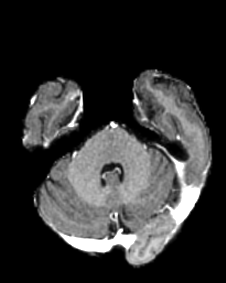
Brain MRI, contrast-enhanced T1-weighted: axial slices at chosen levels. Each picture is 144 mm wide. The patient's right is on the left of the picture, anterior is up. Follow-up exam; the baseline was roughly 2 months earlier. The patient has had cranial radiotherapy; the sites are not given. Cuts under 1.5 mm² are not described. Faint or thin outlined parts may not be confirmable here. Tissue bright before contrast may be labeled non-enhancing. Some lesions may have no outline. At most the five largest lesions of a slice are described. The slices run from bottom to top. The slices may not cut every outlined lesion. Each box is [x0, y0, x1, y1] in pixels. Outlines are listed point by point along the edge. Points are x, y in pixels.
Slice 1: Metastatic lesion in the right temporal region, 8 × 4 mm.
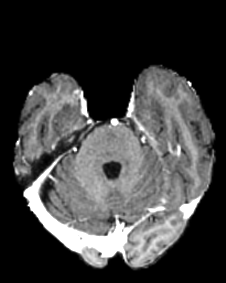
Slice 2: Enhancing lesion in the right temporal region, 4 mm; enhancing metastasis near the tentorium on the right, 2 mm.
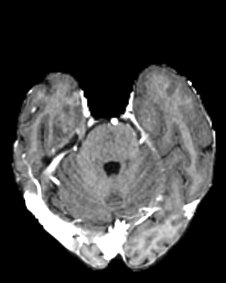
Slice 3: Metastasis in the right temporal lobe, 4 mm; enhancing metastasis near the tentorium on the right, 2 mm.
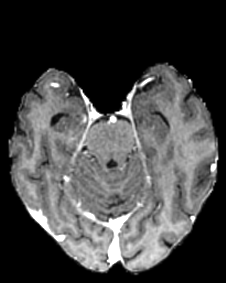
Slice 4: Enhancing nodule in the right temporal lobe, 7 × 4 mm; enhancing nodule near the midline, 2 mm; enhancing lesion in the left temporal lobe, 3 mm.
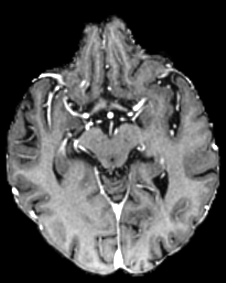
Slice 5: Enhancing lesion in the right frontal lobe, 7 × 5 mm.
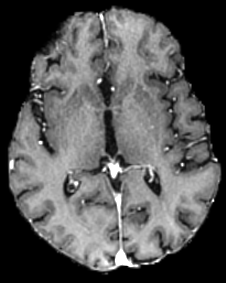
Slice 6: Metastasis in the right occipital lobe, 4 mm.
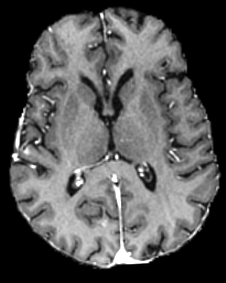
Slice 7: Metastasis in the right temporal lobe, 5 mm; enhancing nodule in the right parieto-occipital region, 5 mm.
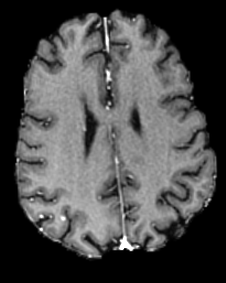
Slice 8: Enhancing metastasis in the right parietal lobe, 5 × 3 mm.
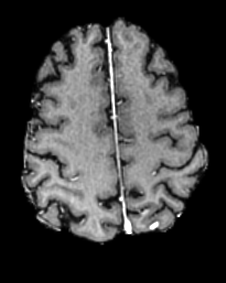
Slice 9: Enhancing lesion in the left parietal lobe, 4 mm; metastasis in the left parietal lobe, 8 × 5 mm.
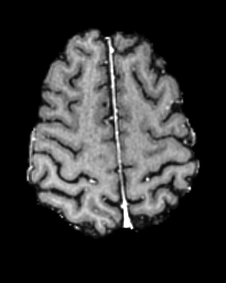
Slice 10: Enhancing lesion in the left parietal lobe, 3 mm; enhancing metastasis in the left frontal lobe, 8 × 3 mm in two parts.
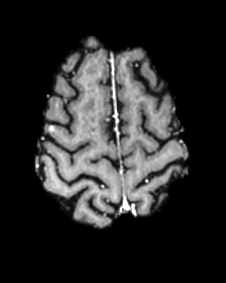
Slice 11: Metastasis in the right frontal lobe, 5 mm.
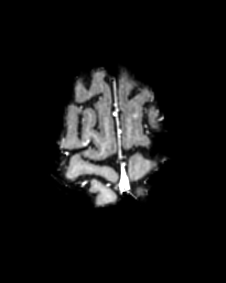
Slice 12: Enhancing metastasis in the right frontal lobe, 6 × 4 mm; enhancing nodule in the left frontal lobe, 3 mm.
Outlined metastases on these slices: 19. The largest by volume, 8 × 5 mm, is in the left parietal lobe.